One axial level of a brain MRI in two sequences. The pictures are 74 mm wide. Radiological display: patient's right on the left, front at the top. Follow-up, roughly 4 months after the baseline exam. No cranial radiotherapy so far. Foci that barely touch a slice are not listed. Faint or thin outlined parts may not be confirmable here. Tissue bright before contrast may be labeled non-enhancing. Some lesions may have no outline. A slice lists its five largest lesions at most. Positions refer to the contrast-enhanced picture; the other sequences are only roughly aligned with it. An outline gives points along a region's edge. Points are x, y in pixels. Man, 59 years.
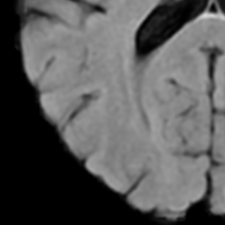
FLAIR image.
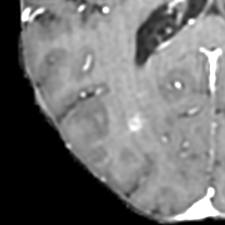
Contrast-enhanced T1-weighted image.
{"lesion 1": "enhancing lesion in the right parieto-occipital region, 7 × 5 mm; outline 137,113 141,114 145,124 138,133 132,133 128,121"}